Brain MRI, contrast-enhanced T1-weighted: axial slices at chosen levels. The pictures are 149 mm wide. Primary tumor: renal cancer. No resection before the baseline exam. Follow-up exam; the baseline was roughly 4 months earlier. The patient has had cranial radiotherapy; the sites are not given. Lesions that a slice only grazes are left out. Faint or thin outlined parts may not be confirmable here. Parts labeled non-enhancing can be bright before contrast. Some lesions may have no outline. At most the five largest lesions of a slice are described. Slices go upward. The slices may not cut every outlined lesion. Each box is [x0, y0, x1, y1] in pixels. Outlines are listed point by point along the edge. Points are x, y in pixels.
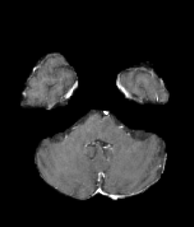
Slice 1: No metastasis is outlined at this level.
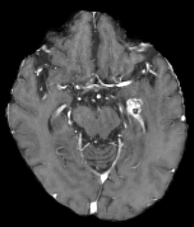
Slice 2: Metastatic lesion in the left cerebral hemisphere, 17 × 15 mm, outline 128,99 141,99 142,100 142,111 140,118 138,119 133,118 126,111 126,100.
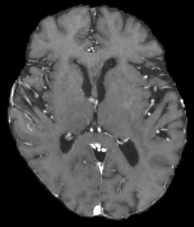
Slice 3: No lesion marked on this slice.
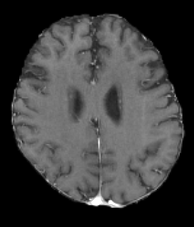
Slice 4: No lesion marked on this slice.
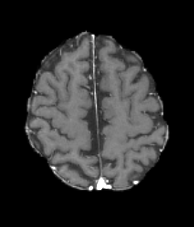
Slice 5: No metastasis is outlined at this level.
{"metastasis": "single, 17 × 15 mm in the left cerebral hemisphere, 1.1 mL"}